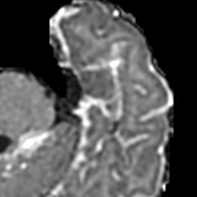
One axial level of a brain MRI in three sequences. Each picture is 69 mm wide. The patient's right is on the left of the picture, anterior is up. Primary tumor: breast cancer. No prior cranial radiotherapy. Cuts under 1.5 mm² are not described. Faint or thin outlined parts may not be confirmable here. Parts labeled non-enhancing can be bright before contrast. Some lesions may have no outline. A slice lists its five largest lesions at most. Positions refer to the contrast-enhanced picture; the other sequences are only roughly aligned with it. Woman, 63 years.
Post-contrast T1-weighted image.
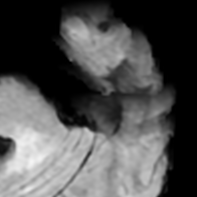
FLAIR image.
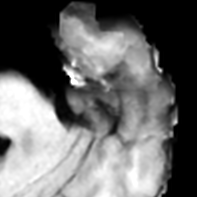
Pre-contrast T1-weighted image.
- An enhancing metastasis in the posterior fossa, near the midline measures 23 × 10 mm in four parts in the part shown. Edema of 18 × 8 mm is outlined next to it on this slice.
- Over the left cerebral hemisphere there is a plaque-like enhancing deposit, 71 mm from end to end in 16 parts in the part shown.
- In the left temporal lobe there is a metastasis, 3 mm.